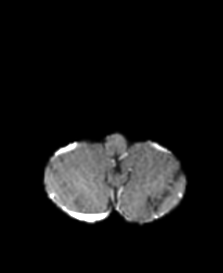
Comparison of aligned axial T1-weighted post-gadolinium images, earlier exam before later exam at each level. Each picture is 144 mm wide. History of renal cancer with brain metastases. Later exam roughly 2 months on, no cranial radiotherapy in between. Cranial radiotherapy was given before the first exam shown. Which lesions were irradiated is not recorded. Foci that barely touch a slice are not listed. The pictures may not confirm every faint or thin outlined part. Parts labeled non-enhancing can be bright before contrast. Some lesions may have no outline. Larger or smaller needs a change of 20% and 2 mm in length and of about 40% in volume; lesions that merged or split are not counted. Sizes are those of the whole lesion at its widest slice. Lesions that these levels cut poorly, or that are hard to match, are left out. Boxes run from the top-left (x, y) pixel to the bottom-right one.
Level 1, earlier: no lesion outlined.
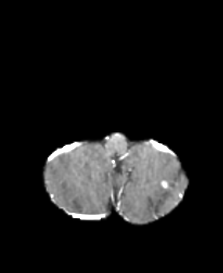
Level 1, later: the lesion in the left cerebellar hemisphere was not there before and measures 7 mm, box (160, 181) to (169, 189).
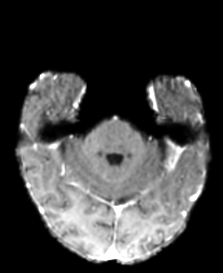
Level 2, earlier: no lesion outlined.
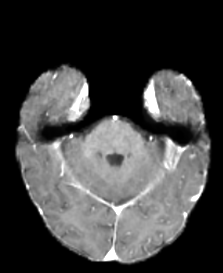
Level 2, later: the lesion in the left temporal lobe was not there before and measures 6 mm, box (189, 153) to (196, 158).
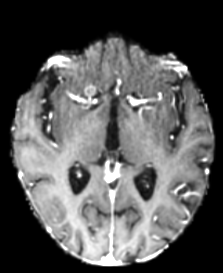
Level 3, earlier: lesion in the right cerebral hemisphere, 10 mm, box (83, 82) to (96, 97).
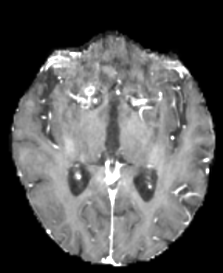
Level 3, later: the lesion in the right cerebral hemisphere measures 9 mm, previously 10 mm (volume 0.28 to 0.18 mL), box (83, 86) to (97, 96).
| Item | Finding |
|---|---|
| Changes | two new |